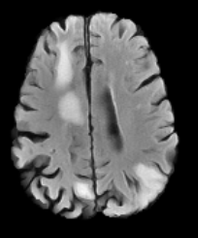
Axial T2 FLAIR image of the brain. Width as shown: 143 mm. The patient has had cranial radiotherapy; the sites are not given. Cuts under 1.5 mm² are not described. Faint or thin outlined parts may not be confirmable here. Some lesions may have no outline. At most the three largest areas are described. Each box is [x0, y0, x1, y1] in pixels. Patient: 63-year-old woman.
An area of bright signal 33 × 23 mm across, edema or treatment change, touches no outlined lesion on this slice. Extent of the bright signal: box [134, 163, 166, 208]. Edema of 35 × 16 mm is seen at this level, with no outlined lesion in it. Extent of the bright signal: box [55, 42, 72, 90]. Edema of 26 × 19 mm is seen at this level, with no outlined lesion in it. Extent of the bright signal: box [59, 91, 83, 124].